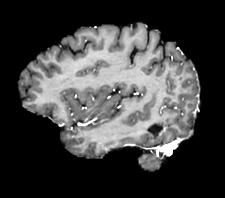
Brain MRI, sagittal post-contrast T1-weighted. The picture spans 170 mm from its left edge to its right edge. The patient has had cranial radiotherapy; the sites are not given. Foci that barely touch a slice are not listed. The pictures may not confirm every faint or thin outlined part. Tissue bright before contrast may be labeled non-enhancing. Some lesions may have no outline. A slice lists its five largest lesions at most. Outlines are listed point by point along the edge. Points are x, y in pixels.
- Postoperative cavity in the right temporal lobe, 13 × 12 mm. Position: outline 154,123 158,123 159,126 164,126 164,130 159,134 159,136 157,137 155,139 155,138 147,131 147,129.
- Enhancement along the surgical cavity, 10 × 4 mm, lies in the right temporal lobe. Position: outline 164,125 168,126 168,128 166,129 166,132 164,132 159,136 159,133 164,130.